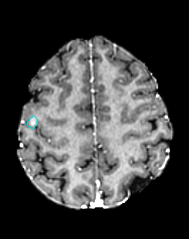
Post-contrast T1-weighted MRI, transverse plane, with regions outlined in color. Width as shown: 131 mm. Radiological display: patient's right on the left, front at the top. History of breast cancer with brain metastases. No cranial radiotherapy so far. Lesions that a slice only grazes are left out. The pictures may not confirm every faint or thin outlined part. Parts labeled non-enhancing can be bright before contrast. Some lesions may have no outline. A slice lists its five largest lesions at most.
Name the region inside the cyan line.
In the right frontal lobe there is an enhancing lesion, 8 × 6 mm.